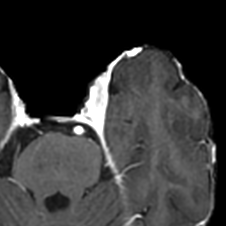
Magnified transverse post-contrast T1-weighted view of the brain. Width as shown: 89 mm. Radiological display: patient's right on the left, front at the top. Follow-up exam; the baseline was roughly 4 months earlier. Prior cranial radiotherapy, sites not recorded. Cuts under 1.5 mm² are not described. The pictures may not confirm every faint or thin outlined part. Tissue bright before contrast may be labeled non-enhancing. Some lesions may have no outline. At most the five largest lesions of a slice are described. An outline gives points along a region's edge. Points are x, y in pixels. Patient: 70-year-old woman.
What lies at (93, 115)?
Over the left frontotemporal region there is a plaque-like enhancing deposit, 18 × 13 mm.
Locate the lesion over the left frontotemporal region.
Outline 92,85 97,87 97,100 94,103 103,109 106,115 106,127 102,131 88,125 86,122 73,119 75,113 79,113 86,108.
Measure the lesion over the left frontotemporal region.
About 18 × 13 mm.